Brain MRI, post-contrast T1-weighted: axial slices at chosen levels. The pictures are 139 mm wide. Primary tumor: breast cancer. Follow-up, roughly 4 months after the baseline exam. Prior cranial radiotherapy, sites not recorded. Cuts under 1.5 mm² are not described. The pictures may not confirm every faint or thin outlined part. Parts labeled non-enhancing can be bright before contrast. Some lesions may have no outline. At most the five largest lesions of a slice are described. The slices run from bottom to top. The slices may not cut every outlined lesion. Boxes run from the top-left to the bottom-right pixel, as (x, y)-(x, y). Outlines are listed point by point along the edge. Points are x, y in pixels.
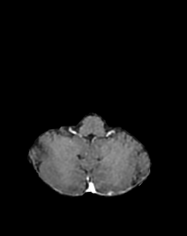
Slice 1: No metastasis recorded here.
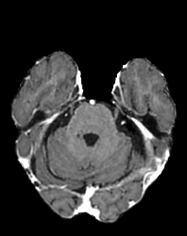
Slice 2: No lesion marked on this slice.
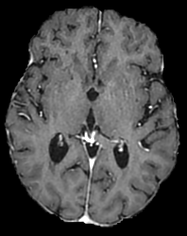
Slice 3: No metastasis is outlined at this level.
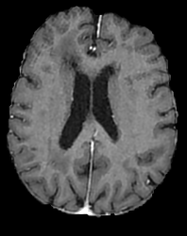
Slice 4: No metastasis is outlined at this level.
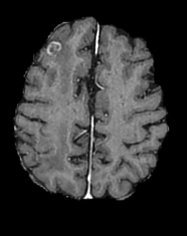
Slice 5: Enhancing lesion in the right frontal lobe, 13 × 10 mm, outline (52, 41) (57, 41) (61, 43) (61, 51) (50, 56) (47, 54) (46, 49) (47, 45).
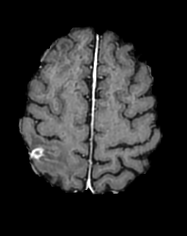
Slice 6: Enhancing metastasis in the right parietal lobe, 12 × 9 mm, outline (40, 146) (44, 149) (44, 156) (38, 160) (34, 158) (30, 158) (30, 153) (32, 150).
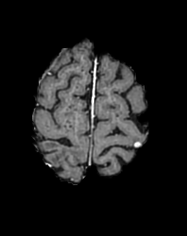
Slice 7: Metastasis at the surface of the left frontoparietal region, 6 × 5 mm, outline (135, 142) (140, 142) (142, 146) (136, 148) (134, 146).
Number of metastases: three; total tumor volume 1.2 mL. The largest by volume, 13 × 10 mm, is in the right frontal lobe.